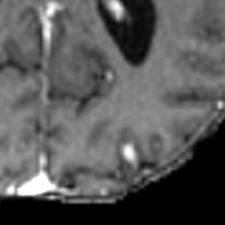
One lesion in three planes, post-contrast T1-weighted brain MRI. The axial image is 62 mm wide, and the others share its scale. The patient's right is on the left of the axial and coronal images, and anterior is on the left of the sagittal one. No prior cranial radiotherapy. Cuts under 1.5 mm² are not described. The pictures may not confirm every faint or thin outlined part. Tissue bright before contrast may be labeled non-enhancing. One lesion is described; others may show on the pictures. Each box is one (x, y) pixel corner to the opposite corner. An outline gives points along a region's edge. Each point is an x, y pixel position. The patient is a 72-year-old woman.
Axial: 8 × 5 mm, outline 128,142 133,142 135,145 136,169 129,166 124,155 118,151 120,145.
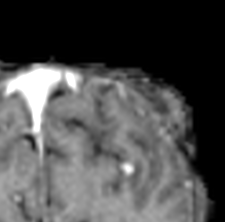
Coronal: 5 mm, box (119, 162) to (135, 178).
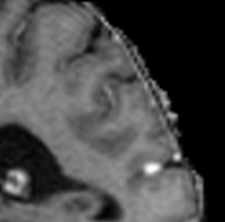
Sagittal: 6 × 5 mm, outline 146,162 161,162 163,166 160,174 146,178 142,168.
- There is an enhancing metastasis in the left parieto-occipital region.
- It measures 8 × 5 mm in the axial plane and 4 mm in total height, with a volume of 0.06 mL.